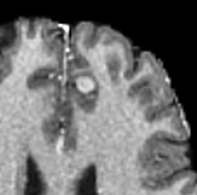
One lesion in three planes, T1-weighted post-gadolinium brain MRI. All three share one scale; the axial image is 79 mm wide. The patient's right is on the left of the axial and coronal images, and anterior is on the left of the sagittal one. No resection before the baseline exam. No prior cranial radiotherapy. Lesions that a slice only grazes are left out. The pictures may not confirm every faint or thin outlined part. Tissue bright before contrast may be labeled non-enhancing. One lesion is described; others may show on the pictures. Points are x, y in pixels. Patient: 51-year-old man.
Axial: 8 × 8 mm, (84, 84).
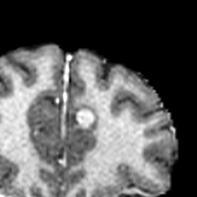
Coronal: 9 × 8 mm, (84, 117).
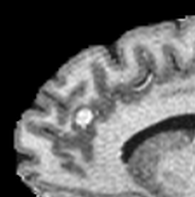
Sagittal: 9 × 7 mm, (84, 117).
The images show an enhancing lesion in the left frontal lobe. Overall size: 8 × 8 mm axially, 8 mm craniocaudally; volume 0.22 mL.